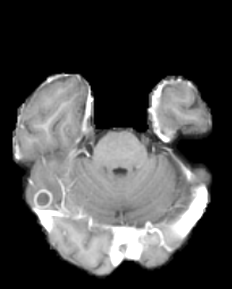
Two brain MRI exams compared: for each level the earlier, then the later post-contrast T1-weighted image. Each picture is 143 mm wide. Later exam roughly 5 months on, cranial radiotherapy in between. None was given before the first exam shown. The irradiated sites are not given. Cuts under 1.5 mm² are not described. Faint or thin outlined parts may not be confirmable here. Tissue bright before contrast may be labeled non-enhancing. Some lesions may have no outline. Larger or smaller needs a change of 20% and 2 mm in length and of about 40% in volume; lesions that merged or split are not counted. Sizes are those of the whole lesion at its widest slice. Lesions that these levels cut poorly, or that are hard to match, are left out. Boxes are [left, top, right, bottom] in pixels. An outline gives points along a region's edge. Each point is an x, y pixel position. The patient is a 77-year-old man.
Level 1, earlier: lesion in the right temporal lobe, 14 mm, box [34, 189, 53, 209].
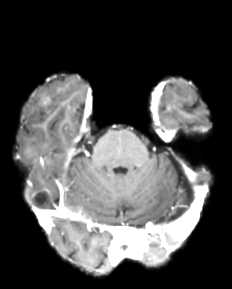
Level 1, later: the lesion in the right temporal lobe has a surgical cavity outlined in its place, with 12 mm of enhancing tissue at its margin, parts at box [33, 192, 37, 197] and outline 46,187 51,191 51,195 49,195 49,193 47,191 42,191 42,188 45,188.
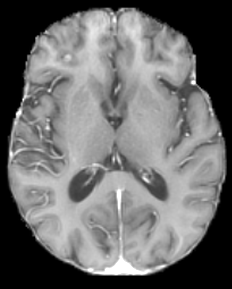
Level 2, earlier: lesion in the right frontal lobe, 7 mm, faint, box [62, 53, 73, 62].
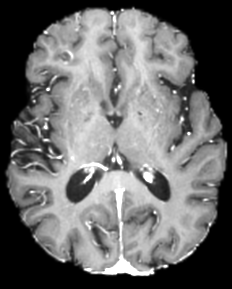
Level 2, later: the lesion in the right frontal lobe has grown from 7 to 11 mm (volume 0.11 to 0.42 mL), box [61, 50, 73, 64].
- Among the lesions described: one larger and one replaced by a cavity.